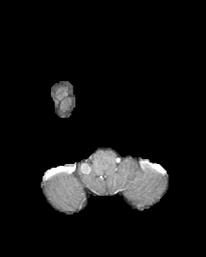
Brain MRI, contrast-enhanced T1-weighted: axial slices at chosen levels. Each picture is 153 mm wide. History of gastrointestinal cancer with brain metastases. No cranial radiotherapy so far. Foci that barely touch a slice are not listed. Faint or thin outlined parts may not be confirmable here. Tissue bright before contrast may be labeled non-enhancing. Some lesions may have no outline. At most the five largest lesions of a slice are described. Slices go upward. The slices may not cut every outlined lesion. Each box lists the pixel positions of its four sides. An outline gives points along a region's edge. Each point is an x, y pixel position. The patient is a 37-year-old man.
Slice 1: Metastasis in the right cerebellar hemisphere, 10 × 8 mm.
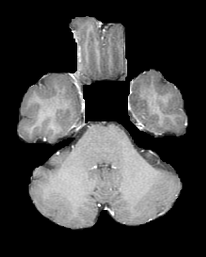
Slice 2: No lesion marked on this slice.
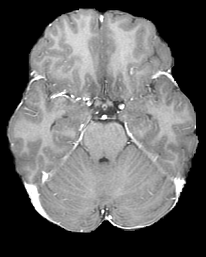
Slice 3: No lesion marked on this slice.
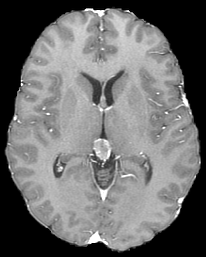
Slice 4: Metastatic lesion near the midline, 18 × 13 mm.
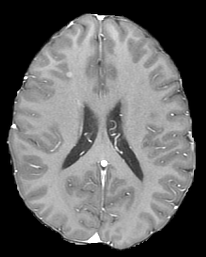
Slice 5: Lesion in the right frontal lobe, 7 × 5 mm, (68, 74).
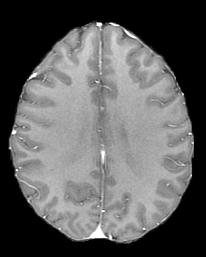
Slice 6: No lesion marked on this slice.
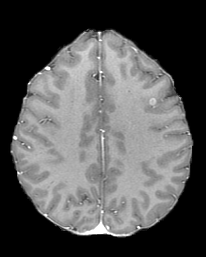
Slice 7: Enhancing nodule in the left frontal lobe, 7 × 6 mm.
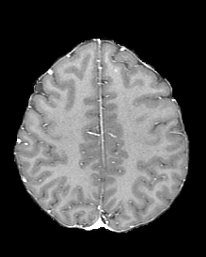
Slice 8: Faint lesion in the left frontal lobe, 4 mm, (115, 70).
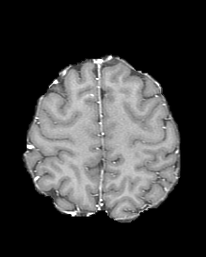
Slice 9: No lesion marked on this slice.
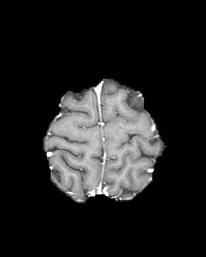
Slice 10: No lesion marked on this slice.
Five metastases are outlined on this exam, with a total volume of 2.1 mL. The largest by volume, 18 × 13 mm, is near the midline.